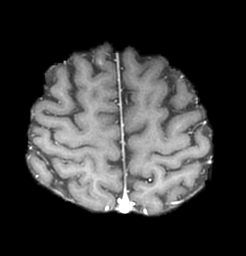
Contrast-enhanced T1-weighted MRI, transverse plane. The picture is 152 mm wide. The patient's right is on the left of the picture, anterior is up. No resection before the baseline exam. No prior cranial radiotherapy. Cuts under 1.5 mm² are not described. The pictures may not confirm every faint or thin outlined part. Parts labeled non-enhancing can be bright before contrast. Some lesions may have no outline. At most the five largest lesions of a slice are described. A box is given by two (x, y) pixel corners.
{"lesions on this slice": 2, "lesion 1": "enhancing metastasis in the right frontal lobe, 4 mm; box (98, 59)-(103, 65)", "lesion 2": "poorly enhancing lesion in the left frontal lobe, 3 mm; box (176, 124)-(181, 128)"}